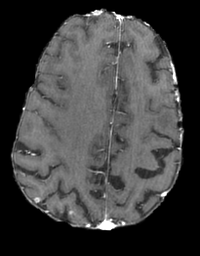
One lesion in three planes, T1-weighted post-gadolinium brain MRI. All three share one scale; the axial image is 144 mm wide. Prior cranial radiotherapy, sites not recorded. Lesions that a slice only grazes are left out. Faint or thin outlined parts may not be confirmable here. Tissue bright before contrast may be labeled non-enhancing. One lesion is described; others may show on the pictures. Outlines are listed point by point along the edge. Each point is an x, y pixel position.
Axial: 6 × 4 mm, outline (35, 197) (40, 197) (40, 198) (41, 199) (40, 201) (40, 202) (39, 202) (38, 203) (36, 203) (35, 202) (33, 202) (32, 201) (32, 198) (34, 198).
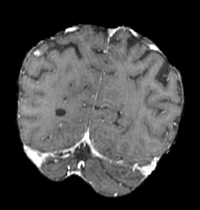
Coronal: 8 × 6 mm, outline (36, 50) (40, 50) (41, 55) (37, 56) (36, 59) (33, 59) (32, 54).
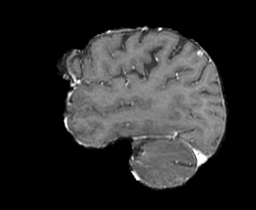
Sagittal: 6 × 5 mm, outline (198, 50) (201, 50) (202, 51) (203, 53) (203, 56) (202, 57) (197, 56) (197, 51).
Findings: The images show an enhancing lesion in the right parietal lobe. Overall size: 6 × 4 mm axially, 6 mm craniocaudally; volume 0.08 mL.